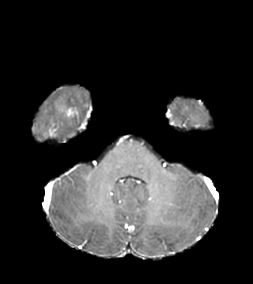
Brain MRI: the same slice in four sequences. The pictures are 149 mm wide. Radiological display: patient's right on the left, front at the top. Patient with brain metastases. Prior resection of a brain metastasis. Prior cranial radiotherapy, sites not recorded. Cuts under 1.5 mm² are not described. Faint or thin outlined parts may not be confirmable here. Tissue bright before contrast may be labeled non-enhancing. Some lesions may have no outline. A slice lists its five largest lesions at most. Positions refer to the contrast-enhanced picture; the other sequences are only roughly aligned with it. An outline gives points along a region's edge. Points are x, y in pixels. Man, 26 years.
Post-contrast T1-weighted image.
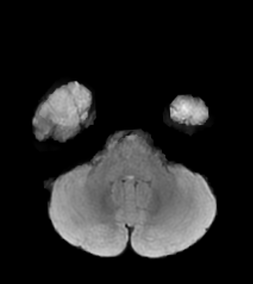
T2 FLAIR image.
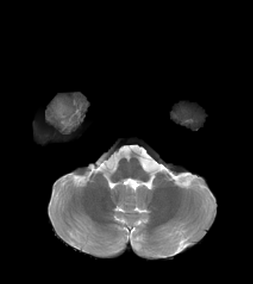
T2-weighted image.
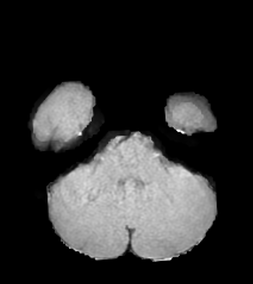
Pre-contrast T1-weighted image.
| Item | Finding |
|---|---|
| Lesion 1 | metastasis in the right temporal lobe, 9 × 8 mm; outline (69, 106) (76, 106) (79, 113) (75, 118) (67, 118) (65, 113) |